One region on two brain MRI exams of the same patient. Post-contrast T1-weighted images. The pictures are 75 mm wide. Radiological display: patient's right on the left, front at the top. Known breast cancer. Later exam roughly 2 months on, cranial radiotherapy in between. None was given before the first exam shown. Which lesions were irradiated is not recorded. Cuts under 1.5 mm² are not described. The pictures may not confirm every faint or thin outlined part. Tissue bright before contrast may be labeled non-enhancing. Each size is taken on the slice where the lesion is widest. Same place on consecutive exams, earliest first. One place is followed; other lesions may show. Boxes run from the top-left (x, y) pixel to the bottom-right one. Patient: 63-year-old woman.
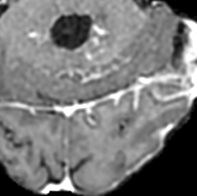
First exam: 3 mm, 0.004 mL, box (94, 74) to (100, 79).
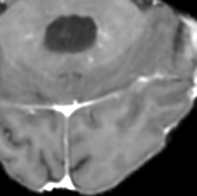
Second exam: no lesion outlined at this place.
The images follow a lesion in the left medial cerebellum. On the second exam, it is no longer outlined (previously 3 mm).